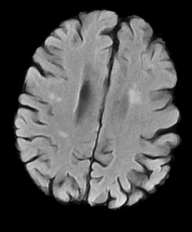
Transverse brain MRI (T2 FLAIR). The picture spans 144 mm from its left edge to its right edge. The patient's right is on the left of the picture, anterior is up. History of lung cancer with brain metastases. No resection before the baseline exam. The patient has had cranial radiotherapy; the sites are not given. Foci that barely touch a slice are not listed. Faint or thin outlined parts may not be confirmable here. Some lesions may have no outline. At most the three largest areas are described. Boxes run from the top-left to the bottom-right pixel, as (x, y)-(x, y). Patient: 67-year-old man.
{"edema 1": "11 × 10 mm; box (129, 90)-(141, 103)"}